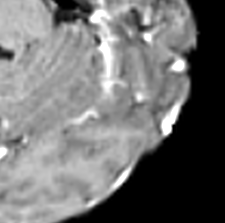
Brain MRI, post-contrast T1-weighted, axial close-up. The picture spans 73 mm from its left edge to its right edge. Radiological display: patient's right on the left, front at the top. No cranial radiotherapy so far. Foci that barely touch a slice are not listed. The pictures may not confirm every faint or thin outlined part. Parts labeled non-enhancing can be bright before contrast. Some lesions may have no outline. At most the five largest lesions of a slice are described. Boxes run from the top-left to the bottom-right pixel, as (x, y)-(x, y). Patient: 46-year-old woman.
- Near the tentorium on the left there is an enhancing nodule, 4 mm. Position: box (135, 90)-(146, 103).